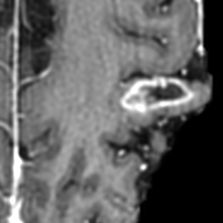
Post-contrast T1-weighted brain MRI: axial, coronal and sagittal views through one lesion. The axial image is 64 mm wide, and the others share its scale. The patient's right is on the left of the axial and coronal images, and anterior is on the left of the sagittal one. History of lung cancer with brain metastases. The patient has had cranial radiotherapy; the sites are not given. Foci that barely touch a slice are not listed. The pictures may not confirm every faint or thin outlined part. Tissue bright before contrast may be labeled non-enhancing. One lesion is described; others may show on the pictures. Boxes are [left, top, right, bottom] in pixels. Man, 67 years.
Axial: 23 × 11 mm, box [118, 74, 196, 116].
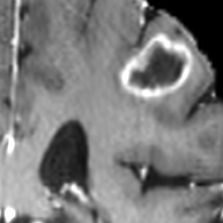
Coronal: 23 × 19 mm, box [118, 33, 196, 101].
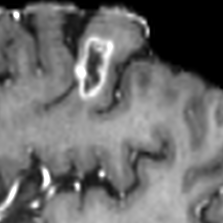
Sagittal: 20 × 11 mm, box [74, 33, 116, 101].
The images show a metastasis in the left frontoparietal region. Overall size: 23 × 11 mm axially, 20 mm craniocaudally; volume 2.2 mL. The non-enhancing core makes up 23% of its volume.